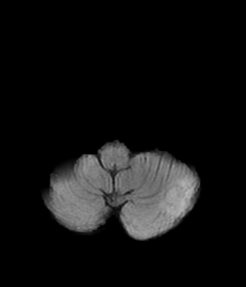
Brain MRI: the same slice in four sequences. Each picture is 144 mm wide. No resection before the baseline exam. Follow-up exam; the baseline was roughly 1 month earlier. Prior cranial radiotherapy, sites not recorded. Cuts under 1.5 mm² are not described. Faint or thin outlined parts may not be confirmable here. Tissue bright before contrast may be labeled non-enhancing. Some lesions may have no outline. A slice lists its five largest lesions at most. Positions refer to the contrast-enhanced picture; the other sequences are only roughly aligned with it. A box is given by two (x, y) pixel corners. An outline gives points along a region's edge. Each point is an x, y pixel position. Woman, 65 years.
FLAIR image.
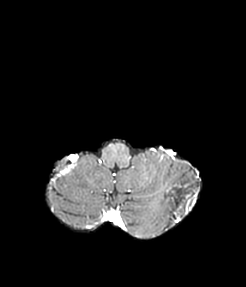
Contrast-enhanced T1-weighted image.
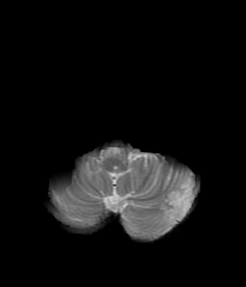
T2-weighted image.
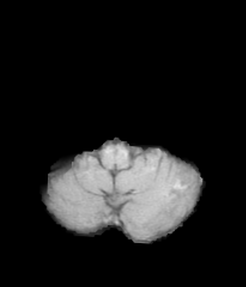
Unenhanced T1-weighted image.
A resection cavity of 14 × 12 mm lies in the left cerebellar hemisphere. T2/FLAIR-bright signal of 16 × 8 mm, edema or treatment change, borders it. Position: box (164, 186)-(188, 207). In the left cerebellar hemisphere there is enhancing tissue at the cavity margin, 16 × 12 mm in eight parts. The same patch of bright signal touches it. Position: largest parts at box (166, 187)-(172, 193) and box (171, 196)-(175, 202) and box (184, 184)-(189, 188). In the left cerebellar hemisphere there is enhancing tissue at the cavity margin, 9 × 7 mm in two parts. It touches the same patch of bright signal. Position: parts at outline (169, 206) (174, 211) (176, 211) (176, 212) (180, 215) (179, 218) (176, 218) (172, 214) (172, 212) (170, 211) (169, 209) and box (177, 206)-(182, 210).